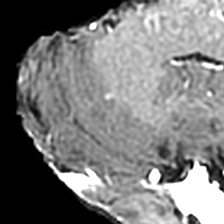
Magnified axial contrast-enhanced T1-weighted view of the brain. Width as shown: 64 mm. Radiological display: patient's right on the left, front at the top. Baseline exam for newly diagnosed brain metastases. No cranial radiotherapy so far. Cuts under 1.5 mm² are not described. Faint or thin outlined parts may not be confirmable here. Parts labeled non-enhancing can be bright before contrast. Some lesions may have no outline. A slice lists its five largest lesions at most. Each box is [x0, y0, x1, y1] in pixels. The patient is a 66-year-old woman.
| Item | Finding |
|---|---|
| Lesion 1 | metastasis in the right cerebellar hemisphere, 4 mm; box [103, 93, 115, 100] |